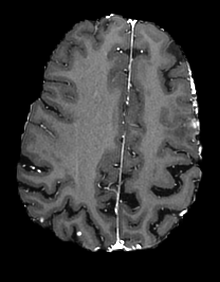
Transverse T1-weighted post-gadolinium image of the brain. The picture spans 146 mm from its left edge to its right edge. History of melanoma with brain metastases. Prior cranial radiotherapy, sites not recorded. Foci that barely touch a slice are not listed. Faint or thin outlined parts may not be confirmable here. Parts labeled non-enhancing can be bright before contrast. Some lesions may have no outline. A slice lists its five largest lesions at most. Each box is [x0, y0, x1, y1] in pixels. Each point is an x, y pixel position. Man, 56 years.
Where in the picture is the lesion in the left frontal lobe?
Box [190, 118, 198, 129].
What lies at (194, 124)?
Enhancing tissue at the cavity margin in the left frontal lobe measures 7 × 5 mm.